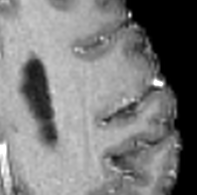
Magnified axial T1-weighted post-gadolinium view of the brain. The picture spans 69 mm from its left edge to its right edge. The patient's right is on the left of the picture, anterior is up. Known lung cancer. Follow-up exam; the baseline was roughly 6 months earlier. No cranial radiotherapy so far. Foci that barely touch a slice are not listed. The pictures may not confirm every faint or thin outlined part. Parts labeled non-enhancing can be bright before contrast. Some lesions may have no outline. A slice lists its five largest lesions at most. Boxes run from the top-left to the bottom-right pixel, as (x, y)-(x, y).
A metastatic lesion in the left frontoparietal region measures 5 mm. Position: box (123, 97)-(135, 105).